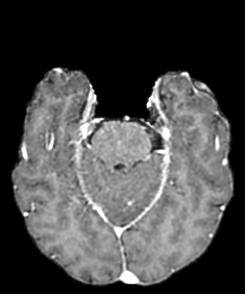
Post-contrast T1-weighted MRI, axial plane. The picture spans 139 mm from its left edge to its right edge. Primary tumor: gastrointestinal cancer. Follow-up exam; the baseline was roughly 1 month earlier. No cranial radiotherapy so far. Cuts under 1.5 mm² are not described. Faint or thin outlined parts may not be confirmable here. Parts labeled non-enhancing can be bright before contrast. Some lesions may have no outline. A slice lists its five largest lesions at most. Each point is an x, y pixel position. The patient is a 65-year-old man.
Findings: An enhancing nodule in the cerebellum near the midline measures 4 mm. Position: (129, 203).
Impression: Metastasis in the cerebellum near the midline.